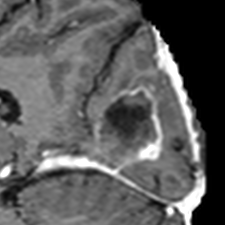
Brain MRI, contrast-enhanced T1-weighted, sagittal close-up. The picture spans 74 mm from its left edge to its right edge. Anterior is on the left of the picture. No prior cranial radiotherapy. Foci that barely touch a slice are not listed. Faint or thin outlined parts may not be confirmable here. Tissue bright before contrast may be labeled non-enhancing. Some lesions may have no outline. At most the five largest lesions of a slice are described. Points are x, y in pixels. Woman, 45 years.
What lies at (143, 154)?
Enhancement along the surgical cavity, 27 × 25 mm in two parts, lies in the right parieto-occipital region.